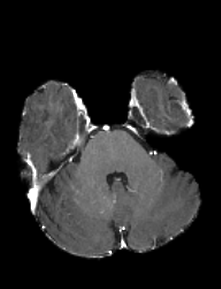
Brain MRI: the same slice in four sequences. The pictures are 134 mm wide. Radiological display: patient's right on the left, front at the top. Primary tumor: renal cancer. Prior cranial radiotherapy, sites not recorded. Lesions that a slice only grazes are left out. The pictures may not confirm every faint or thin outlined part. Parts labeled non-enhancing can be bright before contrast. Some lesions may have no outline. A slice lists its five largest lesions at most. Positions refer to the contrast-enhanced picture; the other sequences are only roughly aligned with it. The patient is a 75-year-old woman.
T1-weighted post-gadolinium image.
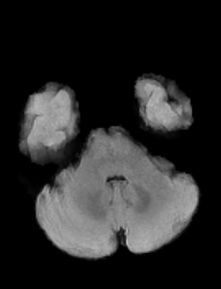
T2 FLAIR image.
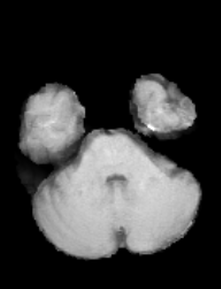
Pre-contrast T1-weighted image.
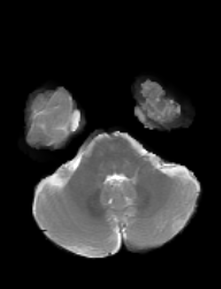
T2-weighted image.
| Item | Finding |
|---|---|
| Lesion 1 | sheet-like enhancing lesion over the left temporal region, 15 mm long and up to 5 mm thick |